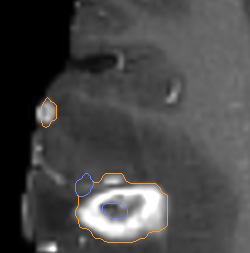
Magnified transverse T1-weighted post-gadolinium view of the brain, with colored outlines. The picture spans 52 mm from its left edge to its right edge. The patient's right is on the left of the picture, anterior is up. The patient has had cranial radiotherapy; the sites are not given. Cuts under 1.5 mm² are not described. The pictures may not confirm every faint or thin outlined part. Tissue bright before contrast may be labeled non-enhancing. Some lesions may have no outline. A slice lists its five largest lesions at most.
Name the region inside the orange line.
There is an enhancing lesion in the right frontal region, measuring 6 × 3 mm. There is an enhancing lesion in the right frontoparietal region, measuring 21 × 16 mm. It is partly non-enhancing.
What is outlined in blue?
The non-enhancing core, 5 × 3 mm.